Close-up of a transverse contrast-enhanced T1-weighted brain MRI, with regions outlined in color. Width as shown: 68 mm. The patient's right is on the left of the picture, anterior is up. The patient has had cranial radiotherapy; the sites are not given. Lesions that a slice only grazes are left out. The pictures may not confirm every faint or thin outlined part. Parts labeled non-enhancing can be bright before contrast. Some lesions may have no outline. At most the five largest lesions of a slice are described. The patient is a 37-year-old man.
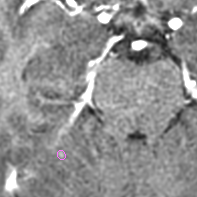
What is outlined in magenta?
A poorly enhancing lesion near the tentorium on the right measures 3 mm.